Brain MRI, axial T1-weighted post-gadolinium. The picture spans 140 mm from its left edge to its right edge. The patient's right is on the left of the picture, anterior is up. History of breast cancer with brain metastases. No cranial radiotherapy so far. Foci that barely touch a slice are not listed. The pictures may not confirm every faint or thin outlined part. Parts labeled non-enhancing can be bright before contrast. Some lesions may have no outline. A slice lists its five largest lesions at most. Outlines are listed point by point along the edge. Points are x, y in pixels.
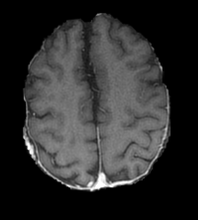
Findings: A thin, surface-based enhancing metastasis, 18 mm long and up to 4 mm thick, lies over the right parietal region. Position: outline (24, 136) (29, 138) (29, 142) (30, 144) (34, 146) (34, 154) (36, 156) (36, 159) (35, 160) (32, 158) (32, 156) (29, 153) (29, 151) (27, 149) (27, 147) (25, 143) (25, 140) (23, 138).
Impression: Thin, surface-based enhancing metastasis over the right parietal region.